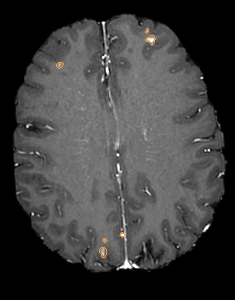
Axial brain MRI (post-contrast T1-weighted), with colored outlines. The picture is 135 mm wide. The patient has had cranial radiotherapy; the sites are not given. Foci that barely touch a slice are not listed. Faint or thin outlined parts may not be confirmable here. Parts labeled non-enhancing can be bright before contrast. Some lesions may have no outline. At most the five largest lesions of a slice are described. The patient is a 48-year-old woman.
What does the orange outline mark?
A metastasis, 4 mm, lies in the right frontal lobe. In the right parieto-occipital region there is a metastasis, 6 × 4 mm. There is a metastasis in the right parietal lobe, measuring 2 mm. In the paramedian parietal region there is an enhancing nodule, 2 mm. A metastasis, 5 × 5 mm, lies in the left frontal lobe.